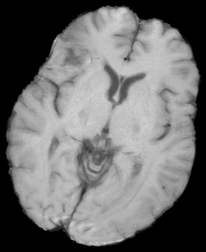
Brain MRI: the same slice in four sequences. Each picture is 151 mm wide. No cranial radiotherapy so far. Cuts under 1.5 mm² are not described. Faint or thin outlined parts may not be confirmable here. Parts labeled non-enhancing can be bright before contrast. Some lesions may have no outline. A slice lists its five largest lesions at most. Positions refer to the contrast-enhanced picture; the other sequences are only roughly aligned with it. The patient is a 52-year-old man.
Unenhanced T1-weighted image.
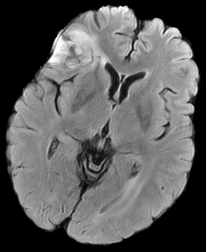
FLAIR image.
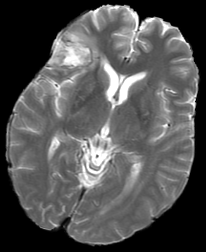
T2-weighted image.
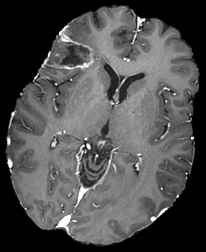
T1-weighted post-gadolinium image.
A resection cavity of 32 × 24 mm lies in the right frontal lobe. T2/FLAIR-bright signal of 38 × 27 mm, edema or treatment change, borders it. In the right fronto-insular region there is enhancing tissue at the cavity margin, 36 mm long and up to 6 mm thick. It touches the same patch of bright signal.